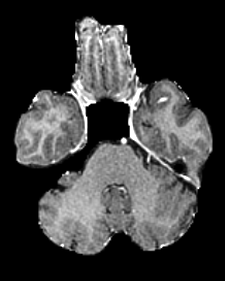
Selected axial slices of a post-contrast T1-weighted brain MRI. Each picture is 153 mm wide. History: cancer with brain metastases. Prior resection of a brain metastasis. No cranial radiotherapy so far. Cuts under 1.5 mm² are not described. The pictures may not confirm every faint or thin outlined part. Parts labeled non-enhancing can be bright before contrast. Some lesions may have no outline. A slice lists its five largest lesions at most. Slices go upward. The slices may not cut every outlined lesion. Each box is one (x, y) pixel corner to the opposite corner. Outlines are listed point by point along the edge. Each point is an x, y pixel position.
Slice 1: No lesion marked on this slice.
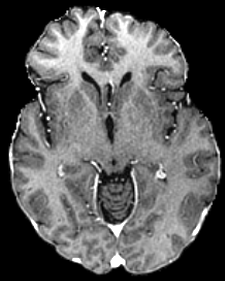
Slice 2: No metastasis recorded here.
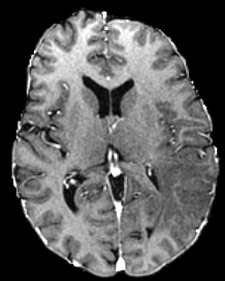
Slice 3: No metastasis recorded here.
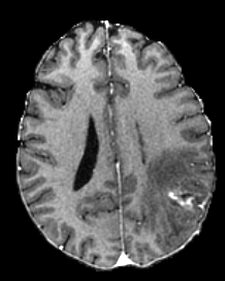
Slice 4: Enhancing tissue at the cavity margin in the left parietal lobe, 21 mm long and up to 7 mm thick, outline 175,189 188,190 188,193 184,193 179,196 179,198 182,200 184,200 188,196 195,196 195,199 193,200 193,210 189,211 184,209 178,205 176,200 172,200 168,196 168,192; enhancing tissue at the cavity margin in the left temporoparietal region, 5 × 3 mm, outline 195,193 202,193 202,196 195,195; enhancement along the surgical cavity in the left temporoparietal region, 7 × 4 mm, outline 203,200 205,200 206,204 205,205 205,206 203,208 203,209 200,209 198,205 199,204 199,203 201,203 203,201; surgical cavity in the left parietal lobe, 10 × 5 mm; outline 183,193 192,193 193,196 189,196 185,200 180,200 178,196.
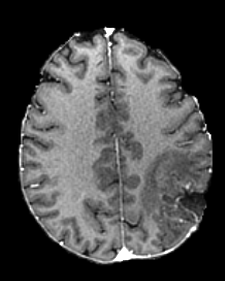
Slice 5: Enhancement along the surgical cavity in the left parietal lobe, 6 × 4 mm, outline 191,181 192,184 190,186 190,188 185,189 185,185 187,185; surgical cavity in the left parietal lobe, 26 × 20 mm; outline 186,190 196,190 197,192 202,192 205,190 208,195 202,214 199,217 190,216 181,209 172,208 175,200.
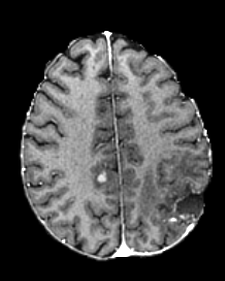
Slice 6: Enhancing lesion in the right parietal lobe, 10 × 8 mm, outline 102,170 106,171 107,181 105,183 99,183 96,181 96,178; enhancement along the surgical cavity in the left parieto-occipital region, 6 × 4 mm, outline 171,217 175,217 177,219 177,221 173,221 172,223 170,223 170,222 168,221 168,219 169,219; enhancement along the surgical cavity in the left parieto-occipital region, 6 × 3 mm, outline 179,216 186,216 188,219 183,220; surgical cavity in the left parietal lobe, 26 × 18 mm; outline 189,192 206,193 206,199 202,209 198,217 196,217 195,219 188,219 184,216 176,216 174,212 175,203 178,199 180,199.
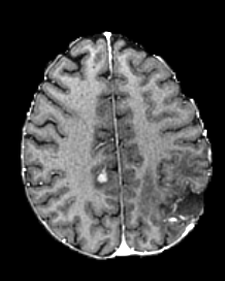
Slice 7: Enhancing lesion in the right parietal lobe, 12 × 9 mm, outline 106,166 107,182 99,183 96,172 99,170 100,174; enhancement along the surgical cavity in the left parieto-occipital region, 4 mm, box (171, 219) to (177, 221); enhancement along the surgical cavity in the left parieto-occipital region, 6 × 3 mm, outline 179,216 184,216 187,220 182,220; surgical cavity in the left parietal lobe, 25 × 18 mm; outline 189,192 205,192 206,194 202,208 195,219 176,216 171,208 175,199 179,199.
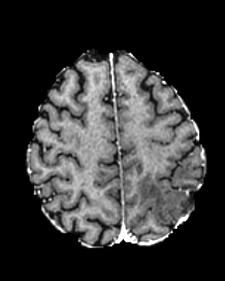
Slice 8: Surgical cavity in the left parietal lobe, 17 × 10 mm; outline 185,189 196,190 196,192 195,195 193,196 193,198 195,199 195,205 192,207 192,209 188,210 184,213 182,210 182,205 185,201 186,197.
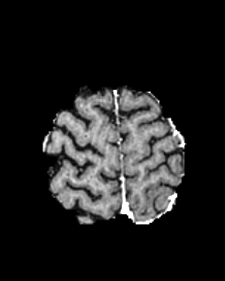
Slice 9: No metastasis is outlined at this level.
{"metastasis": "single, 12 × 9 mm in the right parietal lobe, 0.54 mL", "cavity": "in the left parietal lobe, 26 × 20 mm, with 1.3 mL of enhancing tissue at its margin"}